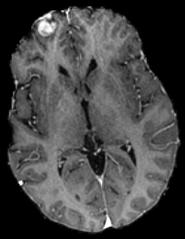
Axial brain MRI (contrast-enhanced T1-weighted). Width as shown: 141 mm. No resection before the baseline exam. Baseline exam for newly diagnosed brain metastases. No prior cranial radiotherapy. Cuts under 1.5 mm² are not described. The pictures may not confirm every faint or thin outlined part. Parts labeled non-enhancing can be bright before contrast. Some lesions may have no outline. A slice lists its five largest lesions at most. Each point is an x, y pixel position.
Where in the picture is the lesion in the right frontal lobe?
(46, 27).
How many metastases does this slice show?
One: 23 × 16 mm in the right frontal lobe.
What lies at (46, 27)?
There is a metastasis in the right frontal lobe, measuring 23 × 16 mm.